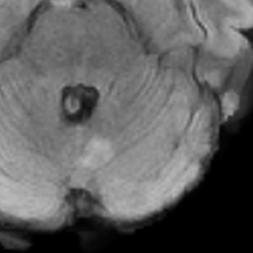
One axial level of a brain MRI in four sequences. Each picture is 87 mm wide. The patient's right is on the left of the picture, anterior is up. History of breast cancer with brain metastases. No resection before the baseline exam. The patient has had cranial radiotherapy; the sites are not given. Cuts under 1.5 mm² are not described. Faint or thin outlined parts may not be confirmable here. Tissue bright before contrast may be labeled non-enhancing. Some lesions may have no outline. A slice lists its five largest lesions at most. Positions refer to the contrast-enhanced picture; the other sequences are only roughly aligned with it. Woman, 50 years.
T2 FLAIR image.
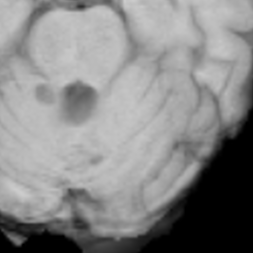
Pre-contrast T1-weighted image.
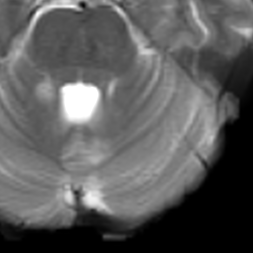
T2-weighted image.
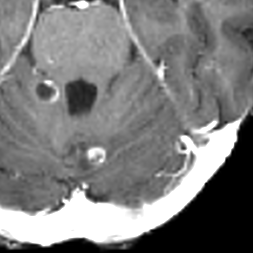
Post-contrast T1-weighted image.
Findings: A centrally non-enhancing metastasis, 9 × 9 mm, lies in the right posterior fossa. It enhances as a rim around a non-enhancing center. No surrounding edema is seen on this slice. In the left medial cerebellum there is an enhancing metastasis, 8 × 7 mm. Edema of 9 × 6 mm is outlined next to it on this slice.
Impression: Multiple brain metastases.